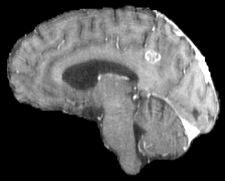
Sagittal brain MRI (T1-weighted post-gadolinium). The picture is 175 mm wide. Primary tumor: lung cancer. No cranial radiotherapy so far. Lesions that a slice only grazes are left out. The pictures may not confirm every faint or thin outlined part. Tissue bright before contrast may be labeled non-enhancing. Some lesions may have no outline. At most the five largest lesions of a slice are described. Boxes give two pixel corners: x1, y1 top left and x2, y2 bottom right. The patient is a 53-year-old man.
This slice shows two metastases. An enhancing metastasis in the left parietal lobe measures 14 × 12 mm. Its center does not enhance. Location in the picture: box x1=145 y1=50 x2=161 y2=64. A faint lesion, 8 × 5 mm, lies in the left parietal lobe. Position: box x1=165 y1=24 x2=171 y2=33.